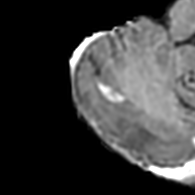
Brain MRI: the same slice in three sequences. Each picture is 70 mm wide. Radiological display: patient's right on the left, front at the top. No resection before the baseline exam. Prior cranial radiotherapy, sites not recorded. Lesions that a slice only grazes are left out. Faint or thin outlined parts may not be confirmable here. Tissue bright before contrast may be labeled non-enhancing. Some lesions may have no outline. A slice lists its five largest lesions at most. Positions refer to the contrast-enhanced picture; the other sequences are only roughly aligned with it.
Post-contrast T1-weighted image.
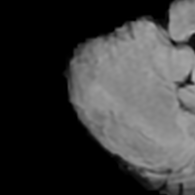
FLAIR image.
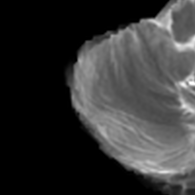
T2-weighted image.
An enhancing lesion in the right cerebellar hemisphere measures 11 × 4 mm. In the right cerebellar hemisphere there is an enhancing metastasis, 4 mm in the part shown. Bright T2/FLAIR signal (edema or treatment change) of 9 × 4 mm surrounds it.